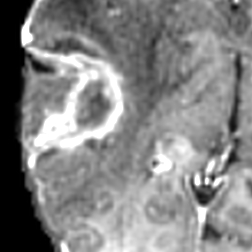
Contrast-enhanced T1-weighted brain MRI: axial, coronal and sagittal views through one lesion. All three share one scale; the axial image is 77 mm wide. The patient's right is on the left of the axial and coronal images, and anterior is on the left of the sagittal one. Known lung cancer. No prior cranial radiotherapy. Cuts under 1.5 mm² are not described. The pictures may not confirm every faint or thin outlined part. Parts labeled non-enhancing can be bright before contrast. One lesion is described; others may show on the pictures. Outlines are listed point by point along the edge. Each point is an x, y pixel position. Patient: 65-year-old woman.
Axial: 12 × 9 mm, outline 178,134 185,135 196,149 196,154 190,159 189,164 183,166 182,171 176,171 166,155 171,140.
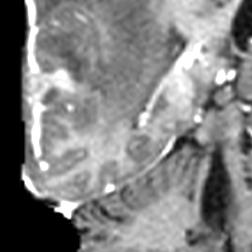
Coronal: 12 × 10 mm, outline 172,72 189,75 196,87 196,97 192,100 191,107 169,106 166,91 162,85 168,81 169,73.
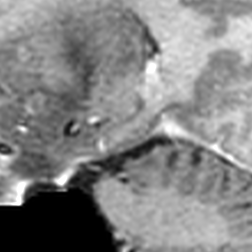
Sagittal: 12 × 11 mm, outline 149,72 161,73 162,82 174,92 162,98 164,104 161,107 147,107 135,91 140,83 139,78.
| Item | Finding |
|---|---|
| Lesion | metastasis on the right |
| Size | 12 × 9 mm axial, 10 mm high, 0.46 mL |